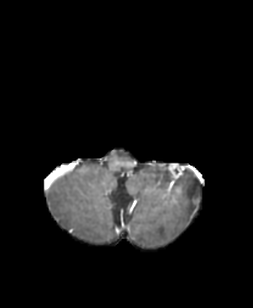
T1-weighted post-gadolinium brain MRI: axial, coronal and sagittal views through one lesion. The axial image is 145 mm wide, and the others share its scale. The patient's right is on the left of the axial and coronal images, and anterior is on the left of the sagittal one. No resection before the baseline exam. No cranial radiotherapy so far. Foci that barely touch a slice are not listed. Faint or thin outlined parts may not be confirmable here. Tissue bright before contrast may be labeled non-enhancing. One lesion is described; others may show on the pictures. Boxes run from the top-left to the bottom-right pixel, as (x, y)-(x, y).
Axial: 12 × 10 mm, box (168, 163)-(188, 179).
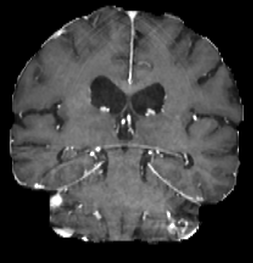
Coronal: 13 × 12 mm, box (167, 218)-(188, 235).
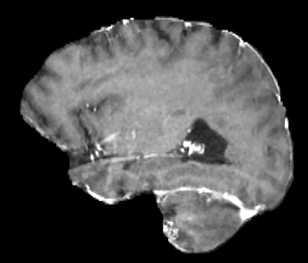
Sagittal: 12 × 8 mm, box (163, 221)-(179, 238).
The images show an enhancing lesion in the left cerebellar hemisphere. Overall size: 12 × 10 mm axially, 11 mm craniocaudally; volume 0.50 mL. About 16% of the lesion does not enhance.